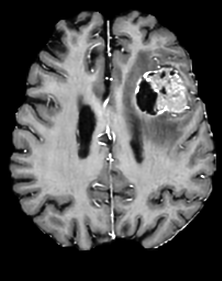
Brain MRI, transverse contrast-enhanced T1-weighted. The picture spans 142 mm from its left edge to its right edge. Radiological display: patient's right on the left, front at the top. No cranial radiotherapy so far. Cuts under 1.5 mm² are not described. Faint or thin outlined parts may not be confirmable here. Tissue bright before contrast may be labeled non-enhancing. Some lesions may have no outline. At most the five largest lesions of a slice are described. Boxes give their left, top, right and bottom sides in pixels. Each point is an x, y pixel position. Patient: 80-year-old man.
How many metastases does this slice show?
One: 37 × 37 mm in the left frontal lobe.
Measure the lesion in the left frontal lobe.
About 37 × 37 mm.